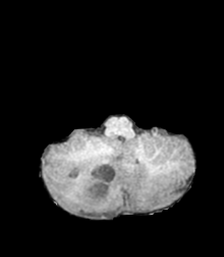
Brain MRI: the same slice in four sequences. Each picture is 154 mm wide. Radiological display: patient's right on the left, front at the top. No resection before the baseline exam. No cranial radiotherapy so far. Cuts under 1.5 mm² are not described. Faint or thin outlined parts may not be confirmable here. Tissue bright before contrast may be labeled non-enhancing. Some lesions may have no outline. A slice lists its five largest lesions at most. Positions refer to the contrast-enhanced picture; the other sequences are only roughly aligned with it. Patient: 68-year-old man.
Pre-contrast T1-weighted image.
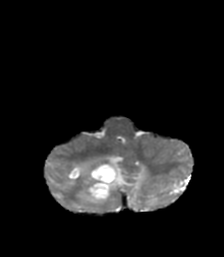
T2-weighted image.
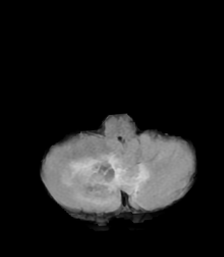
T2 FLAIR image.
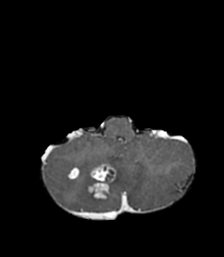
Post-contrast T1-weighted image.
Findings: Two metastases lie at this level. In the right cerebellar hemisphere there is a metastasis, 11 × 8 mm. Surrounding edema measures 61 × 39 mm on this slice. A metastasis, 26 × 18 mm, lies in the medial cerebellum, mostly on the right. A small part of it does not enhance. It shares the same area of edema.
Impression: Multiple brain metastases.